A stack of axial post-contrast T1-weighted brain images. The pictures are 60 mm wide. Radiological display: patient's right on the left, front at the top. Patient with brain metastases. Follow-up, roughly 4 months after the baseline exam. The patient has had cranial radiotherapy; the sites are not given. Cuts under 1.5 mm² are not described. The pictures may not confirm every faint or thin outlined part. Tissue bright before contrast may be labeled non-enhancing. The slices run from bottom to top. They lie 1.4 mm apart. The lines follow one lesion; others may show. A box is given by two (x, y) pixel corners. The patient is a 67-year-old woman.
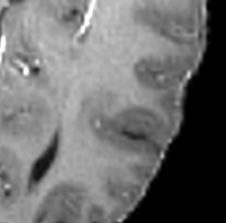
Slice 1: the lesion has no outline here.
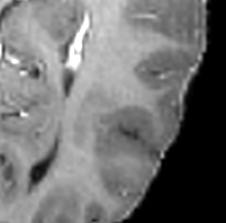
Slice 2: the lesion has no outline here.
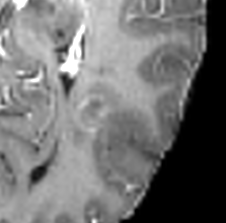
Slice 3: 14 × 9 mm, with a non-enhancing core, box (73, 95)-(111, 140).
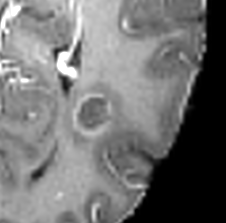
Slice 4: 15 × 11 mm, with a non-enhancing core, box (68, 89)-(116, 140).
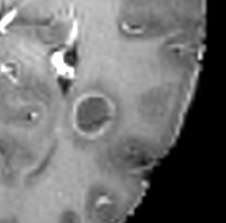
Slice 5: 15 × 13 mm, with a non-enhancing core, box (68, 89)-(116, 140).
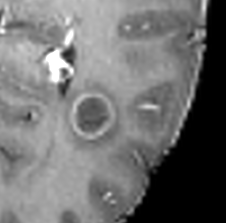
Slice 6: 14 × 13 mm, with a non-enhancing core, box (68, 89)-(116, 140).
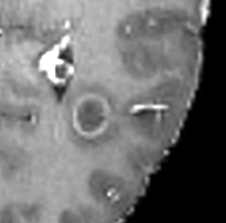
Slice 7: 13 × 12 mm, with a non-enhancing core, box (68, 95)-(116, 140).
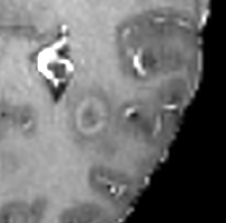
Slice 8: 11 × 10 mm, with a non-enhancing core, box (73, 96)-(108, 135).
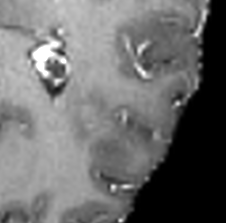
Slice 9: 6 × 4 mm, faint, box (81, 105)-(95, 127).
Findings: The images show a ring-enhancing metastasis in the left cerebral hemisphere. Overall size: 15 × 13 mm axially, 10 mm craniocaudally; volume 0.92 mL. The non-enhancing core makes up 32% of its volume.